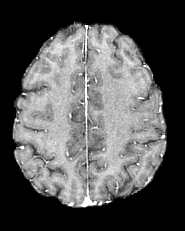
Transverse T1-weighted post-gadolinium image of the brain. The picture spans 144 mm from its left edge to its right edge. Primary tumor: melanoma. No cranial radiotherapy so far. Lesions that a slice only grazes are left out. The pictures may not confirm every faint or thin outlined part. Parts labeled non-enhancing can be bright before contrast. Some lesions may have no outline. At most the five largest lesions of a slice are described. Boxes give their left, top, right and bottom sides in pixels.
In the right frontoparietal region there is a lesion, 2 mm. It barely stands out from the surrounding brain here. In the picture: box left=55, top=142, right=57, bottom=144.